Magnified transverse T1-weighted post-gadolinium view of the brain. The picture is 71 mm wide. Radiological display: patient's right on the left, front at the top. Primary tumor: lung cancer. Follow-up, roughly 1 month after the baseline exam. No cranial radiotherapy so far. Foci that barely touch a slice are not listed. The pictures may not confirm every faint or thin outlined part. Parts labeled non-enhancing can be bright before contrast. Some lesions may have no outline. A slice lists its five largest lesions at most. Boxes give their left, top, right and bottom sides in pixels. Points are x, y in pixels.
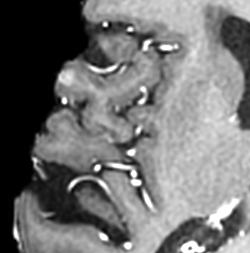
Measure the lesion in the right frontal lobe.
About 6 × 5 mm.
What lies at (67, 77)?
In the right frontal lobe there is a metastasis, 6 × 5 mm.
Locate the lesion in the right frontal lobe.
Box left=57, top=68, right=76, bottom=86.